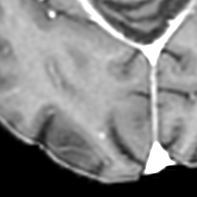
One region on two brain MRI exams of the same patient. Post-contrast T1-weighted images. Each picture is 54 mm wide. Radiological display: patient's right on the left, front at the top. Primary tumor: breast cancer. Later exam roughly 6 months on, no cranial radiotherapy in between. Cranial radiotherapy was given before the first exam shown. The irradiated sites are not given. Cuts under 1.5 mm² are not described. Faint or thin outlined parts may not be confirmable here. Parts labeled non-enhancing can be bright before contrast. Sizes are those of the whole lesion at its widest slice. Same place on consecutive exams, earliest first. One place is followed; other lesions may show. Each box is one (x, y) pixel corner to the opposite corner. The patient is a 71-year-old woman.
First exam: 3 mm, 0.008 mL, box (99, 132) to (106, 139).
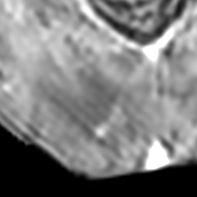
Second exam: 4 mm, 0.02 mL, box (96, 127) to (105, 137).
Findings: A metastasis in the right occipital lobe is followed. On the second exam, it measures 4 mm against 3 mm before (volume 0.008 to 0.02 mL).